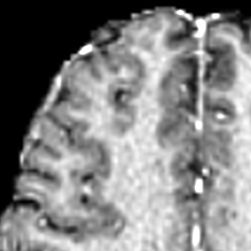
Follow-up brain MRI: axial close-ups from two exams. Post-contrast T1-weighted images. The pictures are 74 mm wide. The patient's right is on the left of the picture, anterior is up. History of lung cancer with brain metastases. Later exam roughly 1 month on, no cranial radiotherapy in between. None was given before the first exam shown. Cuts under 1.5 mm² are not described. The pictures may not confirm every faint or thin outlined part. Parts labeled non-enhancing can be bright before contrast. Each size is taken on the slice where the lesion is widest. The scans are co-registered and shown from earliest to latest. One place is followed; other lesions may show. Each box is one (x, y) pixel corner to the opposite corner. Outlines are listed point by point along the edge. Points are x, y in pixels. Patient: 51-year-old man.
First exam: 5 mm, 0.02 mL, box (80, 184) to (94, 196).
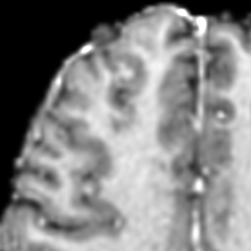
Second exam: 5 × 4 mm, 0.03 mL, faint, outline 86,180 100,186 88,197 82,190 82,184.
- Target: a lesion in the right frontal lobe.
- On the second exam, it is about the same size (5 and 5 mm).